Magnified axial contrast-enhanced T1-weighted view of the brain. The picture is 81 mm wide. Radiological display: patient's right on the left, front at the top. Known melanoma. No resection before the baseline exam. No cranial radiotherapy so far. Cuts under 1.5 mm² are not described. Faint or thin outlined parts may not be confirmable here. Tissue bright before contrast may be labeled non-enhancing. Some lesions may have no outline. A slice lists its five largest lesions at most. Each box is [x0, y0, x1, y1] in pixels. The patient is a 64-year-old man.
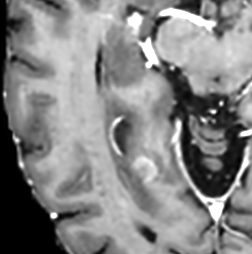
An enhancing lesion in the right occipital lobe measures 10 × 8 mm. In the picture: box [130, 154, 159, 183].